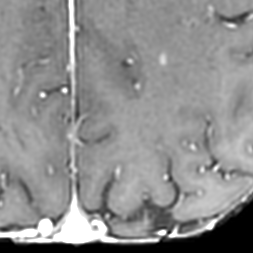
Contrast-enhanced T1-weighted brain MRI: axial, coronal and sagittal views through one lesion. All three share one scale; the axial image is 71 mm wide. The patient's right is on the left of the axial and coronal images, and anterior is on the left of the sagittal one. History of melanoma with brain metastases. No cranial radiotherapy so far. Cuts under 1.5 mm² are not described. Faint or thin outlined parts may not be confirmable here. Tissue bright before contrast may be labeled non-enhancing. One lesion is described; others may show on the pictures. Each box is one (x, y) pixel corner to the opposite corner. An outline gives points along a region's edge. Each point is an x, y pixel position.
Axial: 4 mm, box (157, 52) to (169, 67).
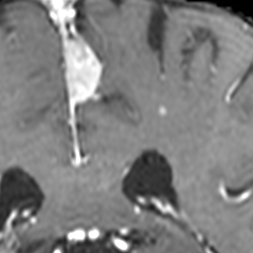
Coronal: 4 mm, faint, box (157, 104) to (168, 117).
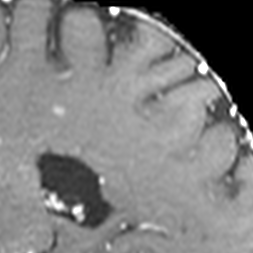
Sagittal: 5 × 4 mm, faint, outline 53,101 68,108 65,117 51,114.
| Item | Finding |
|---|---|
| Lesion | enhancing nodule in the left frontoparietal region |
| Size | 4 mm axial, 4 mm high, 0.03 mL |